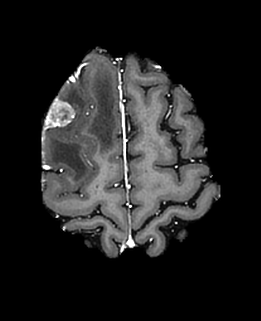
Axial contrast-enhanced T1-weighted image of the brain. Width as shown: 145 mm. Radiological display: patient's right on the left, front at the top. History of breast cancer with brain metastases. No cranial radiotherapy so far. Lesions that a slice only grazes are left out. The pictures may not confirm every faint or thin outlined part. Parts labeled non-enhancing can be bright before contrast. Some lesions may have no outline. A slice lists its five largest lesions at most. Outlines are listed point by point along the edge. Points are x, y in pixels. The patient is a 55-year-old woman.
There is a metastasis in the right frontal lobe, measuring 20 × 17 mm. Location in the picture: outline 55,97 70,103 76,115 67,127 45,129 44,118.